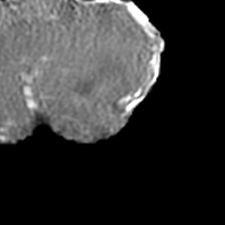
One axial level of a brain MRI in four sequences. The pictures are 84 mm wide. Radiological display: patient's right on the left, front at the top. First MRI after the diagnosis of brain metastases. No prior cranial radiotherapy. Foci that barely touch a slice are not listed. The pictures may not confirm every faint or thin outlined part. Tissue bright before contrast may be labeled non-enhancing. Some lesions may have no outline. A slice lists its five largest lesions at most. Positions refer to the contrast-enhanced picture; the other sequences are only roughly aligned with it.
Post-contrast T1-weighted image.
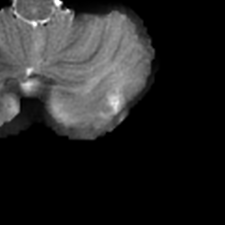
T2-weighted image.
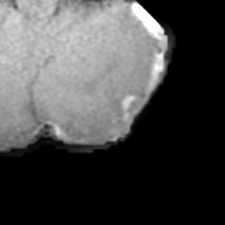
Pre-contrast T1-weighted image.
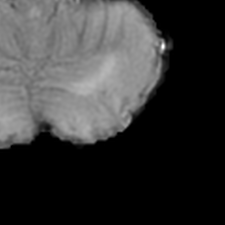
T2 FLAIR image.
{"cavity": "in the left cerebellar hemisphere, 10 × 5 mm"}